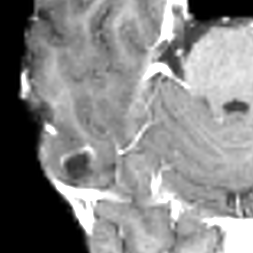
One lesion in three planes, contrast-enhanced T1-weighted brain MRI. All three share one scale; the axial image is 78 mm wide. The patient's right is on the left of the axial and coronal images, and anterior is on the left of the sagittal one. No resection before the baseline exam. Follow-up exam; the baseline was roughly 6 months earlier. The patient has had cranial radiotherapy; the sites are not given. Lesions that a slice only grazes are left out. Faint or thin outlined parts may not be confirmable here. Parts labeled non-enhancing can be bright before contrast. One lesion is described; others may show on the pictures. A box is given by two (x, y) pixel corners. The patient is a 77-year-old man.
Axial: 12 mm long and up to 4 mm thick, box (61, 145)-(97, 168).
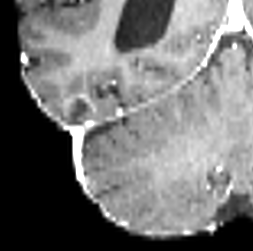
Coronal: 11 mm long and up to 4 mm thick, box (63, 95)-(97, 118).
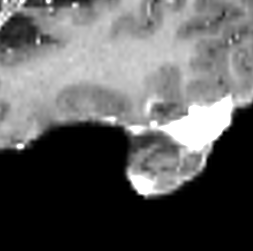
Sagittal: 8 × 5 mm, box (145, 99)-(168, 118).
- The images show enhancement along the surgical cavity in the right temporal lobe.
- It extends over 12 mm in the axial plane and 7 mm in height; volume 0.15 mL.